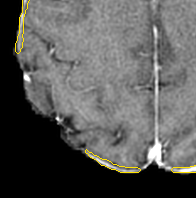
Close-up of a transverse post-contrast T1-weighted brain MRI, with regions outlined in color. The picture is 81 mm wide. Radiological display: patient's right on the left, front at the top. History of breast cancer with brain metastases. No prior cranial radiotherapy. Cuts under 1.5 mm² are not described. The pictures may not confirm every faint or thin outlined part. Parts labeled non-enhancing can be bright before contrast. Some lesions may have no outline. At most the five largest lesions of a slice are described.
Yellow: tumor.
{"lesion 1": "sheet-like enhancing lesion over the right frontotemporal region, 22 mm long and up to 2 mm thick in the part shown, faint", "lesion 2": "thin, surface-based enhancing metastasis over the right parieto-occipital region, 24 mm long and up to 2 mm thick", "lesion 3": "sheet-like enhancing lesion over the left cerebral hemisphere, 10 mm long and up to 2 mm thick in the part shown"}